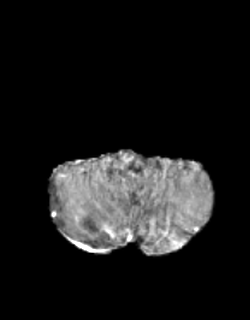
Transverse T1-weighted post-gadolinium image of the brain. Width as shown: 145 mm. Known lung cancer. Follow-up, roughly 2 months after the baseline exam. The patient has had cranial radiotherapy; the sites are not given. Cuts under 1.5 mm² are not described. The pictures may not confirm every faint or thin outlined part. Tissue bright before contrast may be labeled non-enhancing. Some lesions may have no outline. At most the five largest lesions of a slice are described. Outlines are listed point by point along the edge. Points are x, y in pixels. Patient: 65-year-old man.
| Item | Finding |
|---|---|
| Cavity | in the right cerebellar hemisphere, 22 × 10 mm; outline 84,217 93,218 99,225 101,225 101,228 103,230 105,230 111,237 114,238 114,241 105,241 102,238 94,238 80,225 81,220 83,220 |
| Lesion 1 | enhancement along the surgical cavity in the right cerebellar hemisphere, 31 × 14 mm in two parts; parts at outline 78,208 85,209 85,217 84,220 81,222 81,225 84,226 92,235 94,235 94,238 89,238 87,234 82,234 79,230 76,229 76,222 73,220 73,215 77,213 and outline 101,221 109,222 113,231 118,233 116,237 120,238 120,241 115,241 103,230 101,230 |